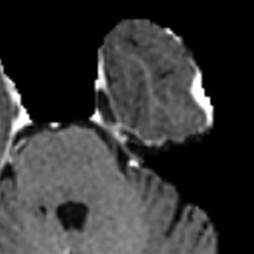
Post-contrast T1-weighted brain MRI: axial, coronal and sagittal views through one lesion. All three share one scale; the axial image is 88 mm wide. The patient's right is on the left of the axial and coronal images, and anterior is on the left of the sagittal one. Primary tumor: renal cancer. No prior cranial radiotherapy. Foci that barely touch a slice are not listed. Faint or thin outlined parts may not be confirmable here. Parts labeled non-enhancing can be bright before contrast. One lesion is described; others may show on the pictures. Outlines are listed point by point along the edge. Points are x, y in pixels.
Axial: 23 mm long and up to 6 mm thick, outline 193,62 203,74 205,94 211,98 212,126 199,126 199,122 203,122 206,118 193,106 190,99 190,79 196,71 192,66.
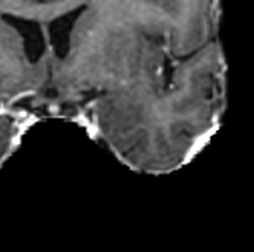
Coronal: 20 mm long and up to 5 mm thick, outline 213,124 221,125 217,133 211,138 211,143 206,146 196,158 186,164 181,164 187,150 190,148 193,136 196,136 199,132 205,128 209,128.
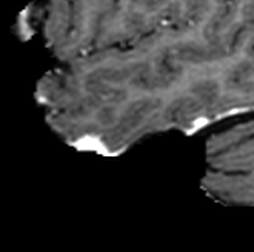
Sagittal: 20 mm long and up to 6 mm thick, outline 88,134 105,138 108,146 114,151 124,146 126,150 116,156 102,156 93,150 78,150 68,146 68,141 75,136.
Findings: There is a plaque-like enhancing deposit over the left temporal region. It extends over 23 mm in the axial plane and 14 mm in height; volume 0.79 mL.